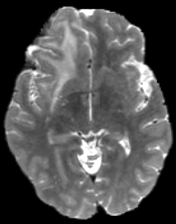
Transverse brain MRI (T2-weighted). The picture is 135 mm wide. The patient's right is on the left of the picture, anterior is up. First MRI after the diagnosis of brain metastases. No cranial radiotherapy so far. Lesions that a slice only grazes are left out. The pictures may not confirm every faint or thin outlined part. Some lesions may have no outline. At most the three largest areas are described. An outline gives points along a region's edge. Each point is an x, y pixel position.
{"edema 1": "75 × 40 mm near the midline; outline 63,15 68,17 71,30 80,36 77,64 87,83 84,87 75,81 68,84 50,112 50,106 41,101 38,84 53,77 54,74 39,54 54,58 60,56 45,42 61,38 60,29 48,30"}